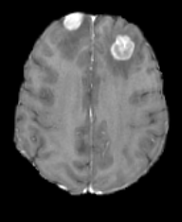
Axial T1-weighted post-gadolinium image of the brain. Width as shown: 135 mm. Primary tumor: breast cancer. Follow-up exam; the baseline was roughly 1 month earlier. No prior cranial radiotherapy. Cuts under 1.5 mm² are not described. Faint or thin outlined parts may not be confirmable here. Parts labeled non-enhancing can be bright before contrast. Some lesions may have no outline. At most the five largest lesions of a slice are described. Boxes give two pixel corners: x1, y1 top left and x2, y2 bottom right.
{"lesions on this slice": 2, "lesion 1": "metastasis in the right frontal lobe, 17 × 13 mm; box x1=63 y1=13 x2=83 y2=31", "lesion 2": "metastasis in the left frontal lobe, 21 × 17 mm; box x1=111 y1=35 x2=135 y2=61"}